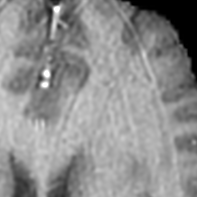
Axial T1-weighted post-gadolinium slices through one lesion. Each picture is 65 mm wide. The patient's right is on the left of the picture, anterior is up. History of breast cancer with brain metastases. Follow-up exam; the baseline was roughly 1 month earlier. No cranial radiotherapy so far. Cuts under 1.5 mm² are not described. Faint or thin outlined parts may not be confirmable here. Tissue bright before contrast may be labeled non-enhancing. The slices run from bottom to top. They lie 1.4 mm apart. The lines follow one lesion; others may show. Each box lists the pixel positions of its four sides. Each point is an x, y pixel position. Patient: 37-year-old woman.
Slice 1: the lesion has no outline here.
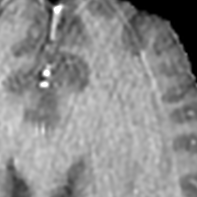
Slice 2: 8 × 7 mm, with a non-enhancing core, box left=128, top=114, right=149, bottom=132.
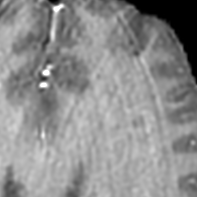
Slice 3: 9 × 8 mm, with a non-enhancing core, box left=128, top=113, right=151, bottom=132.
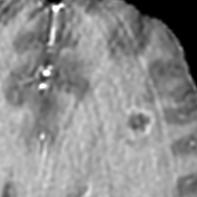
Slice 4: 12 × 11 mm, with a non-enhancing core, box left=123, top=104, right=156, bottom=141.
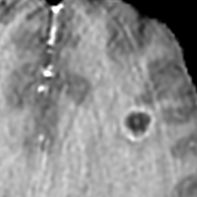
Slice 5: 13 × 12 mm, with a non-enhancing core, box left=119, top=104, right=156, bottom=143.
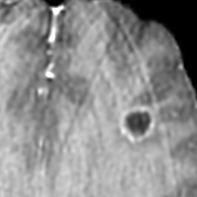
Slice 6: 13 × 12 mm, with a non-enhancing core, box left=119, top=106, right=156, bottom=143.
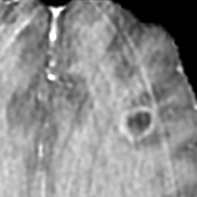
Slice 7: 13 × 11 mm, with a non-enhancing core, box left=117, top=106, right=156, bottom=143.
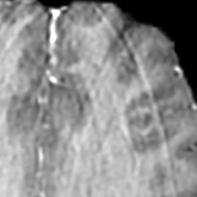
Slice 8: 12 × 10 mm, with a non-enhancing core, box left=119, top=106, right=155, bottom=136.
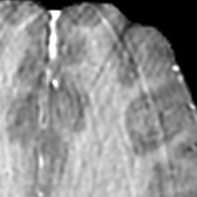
Slice 9: 4 mm, faint, (138, 127).
The images show a ring-enhancing lesion in the left frontal lobe. It measures 13 × 12 mm in the axial plane and 10 mm in total height, with a volume of 0.77 mL. About 37% of the lesion does not enhance.